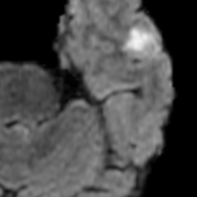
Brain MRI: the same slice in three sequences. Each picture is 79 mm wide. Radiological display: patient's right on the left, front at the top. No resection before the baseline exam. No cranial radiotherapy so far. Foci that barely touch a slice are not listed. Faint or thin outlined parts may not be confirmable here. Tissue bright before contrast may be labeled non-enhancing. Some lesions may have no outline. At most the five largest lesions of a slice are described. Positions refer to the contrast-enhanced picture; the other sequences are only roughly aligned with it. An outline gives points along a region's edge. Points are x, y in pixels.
T2 FLAIR image.
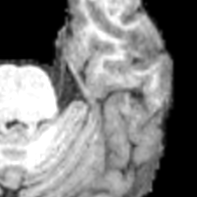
Unenhanced T1-weighted image.
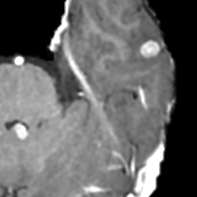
Contrast-enhanced T1-weighted image.
Findings: An enhancing metastasis, 8 × 6 mm, lies near the midline. Position: outline (18, 122) (28, 128) (29, 135) (25, 140) (18, 139) (12, 132) (12, 126). There is an enhancing nodule in the left temporal lobe, measuring 9 × 8 mm. T2/FLAIR-bright signal around it, in keeping with edema, spans 16 × 13 mm. Position: outline (149, 38) (161, 44) (161, 51) (156, 57) (145, 59) (140, 55) (140, 45).
Impression: Multiple brain metastases.